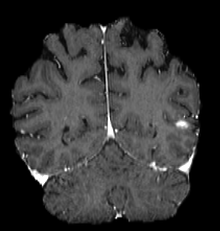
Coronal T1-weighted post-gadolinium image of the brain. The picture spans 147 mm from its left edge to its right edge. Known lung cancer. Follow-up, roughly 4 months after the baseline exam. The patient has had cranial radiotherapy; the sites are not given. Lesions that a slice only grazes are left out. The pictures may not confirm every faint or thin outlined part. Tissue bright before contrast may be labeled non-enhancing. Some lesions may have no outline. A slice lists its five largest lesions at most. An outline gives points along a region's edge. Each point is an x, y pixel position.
{"lesion 1": "metastatic lesion in the left temporoparietal region, 10 × 7 mm; outline 180,119 190,123 190,127 186,130 181,130 180,128 176,127 175,123"}